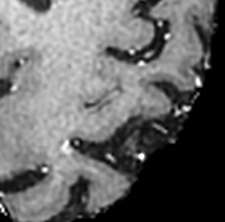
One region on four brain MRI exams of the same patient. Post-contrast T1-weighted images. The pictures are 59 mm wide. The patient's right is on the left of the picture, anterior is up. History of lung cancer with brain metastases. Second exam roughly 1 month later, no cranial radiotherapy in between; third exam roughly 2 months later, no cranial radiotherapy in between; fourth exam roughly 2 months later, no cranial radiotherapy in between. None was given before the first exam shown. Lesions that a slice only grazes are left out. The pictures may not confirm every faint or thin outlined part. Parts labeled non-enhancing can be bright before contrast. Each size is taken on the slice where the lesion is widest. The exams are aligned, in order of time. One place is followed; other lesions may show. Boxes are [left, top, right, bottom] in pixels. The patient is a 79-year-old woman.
First exam: 4 mm, 0.01 mL, box [61, 139, 71, 154].
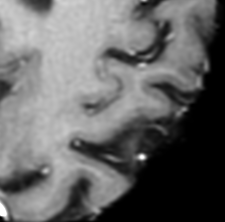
Second exam: no lesion outlined at this place.
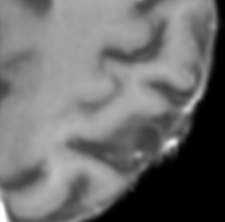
Third exam: no lesion outlined at this place.
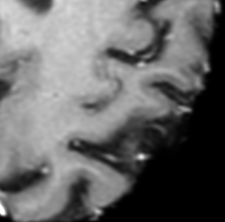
Fourth exam: no lesion outlined at this place.
The images follow a metastasis in the left parietal lobe. On the second exam, it has no outline now; it measured 4 mm. On the third exam, it still has no outline. On the fourth exam, it still has no outline.